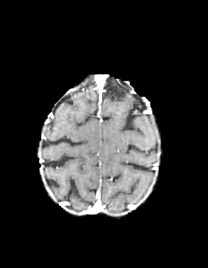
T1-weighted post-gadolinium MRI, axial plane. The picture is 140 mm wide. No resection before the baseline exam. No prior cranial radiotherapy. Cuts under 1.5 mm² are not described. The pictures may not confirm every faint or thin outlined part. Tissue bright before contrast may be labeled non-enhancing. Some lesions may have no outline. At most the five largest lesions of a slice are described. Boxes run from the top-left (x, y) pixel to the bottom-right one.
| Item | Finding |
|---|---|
| Lesion 1 | lesion in the right frontoparietal region, 3 mm, faint; box (48, 127) to (50, 131) |
| Lesion 2 | metastasis in the left frontoparietal region, 2 mm; box (117, 149) to (119, 152) |